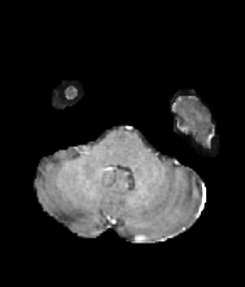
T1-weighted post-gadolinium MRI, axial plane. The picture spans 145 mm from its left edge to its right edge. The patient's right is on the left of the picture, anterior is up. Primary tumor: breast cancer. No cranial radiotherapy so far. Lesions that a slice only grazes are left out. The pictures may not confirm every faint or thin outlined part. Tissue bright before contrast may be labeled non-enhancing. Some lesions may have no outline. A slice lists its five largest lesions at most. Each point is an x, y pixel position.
Findings: There is an enhancing lesion in the left cerebellar hemisphere, measuring 9 × 6 mm. Location in the picture: (140, 238).
Impression: Enhancing nodule in the left cerebellar hemisphere.